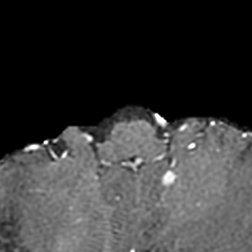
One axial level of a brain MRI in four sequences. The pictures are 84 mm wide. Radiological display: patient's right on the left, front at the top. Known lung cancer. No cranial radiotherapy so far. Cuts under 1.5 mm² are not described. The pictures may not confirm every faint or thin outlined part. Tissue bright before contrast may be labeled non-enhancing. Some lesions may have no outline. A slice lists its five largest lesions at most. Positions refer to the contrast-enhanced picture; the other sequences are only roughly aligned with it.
Contrast-enhanced T1-weighted image.
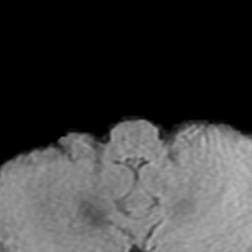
FLAIR image.
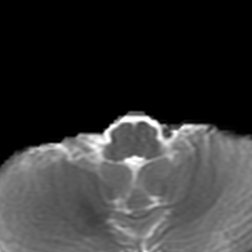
T2-weighted image.
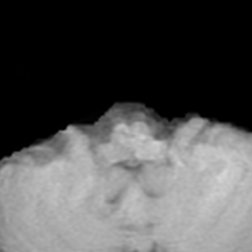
Pre-contrast T1-weighted image.
An enhancing metastasis in the left cerebellar hemisphere measures 6 × 5 mm. No surrounding edema is seen on this slice.